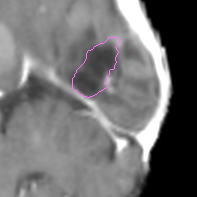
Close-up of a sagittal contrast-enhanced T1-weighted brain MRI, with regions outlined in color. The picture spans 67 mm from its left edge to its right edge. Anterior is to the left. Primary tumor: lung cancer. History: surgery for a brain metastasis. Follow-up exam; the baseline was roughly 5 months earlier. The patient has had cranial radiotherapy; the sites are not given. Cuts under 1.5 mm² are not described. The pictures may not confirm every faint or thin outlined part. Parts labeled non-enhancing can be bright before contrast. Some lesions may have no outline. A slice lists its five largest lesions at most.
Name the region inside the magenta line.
There is a surgical cavity in the paramedian parieto-occipital region, 23 × 13 mm on this slice.